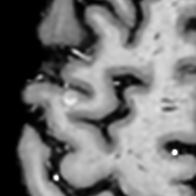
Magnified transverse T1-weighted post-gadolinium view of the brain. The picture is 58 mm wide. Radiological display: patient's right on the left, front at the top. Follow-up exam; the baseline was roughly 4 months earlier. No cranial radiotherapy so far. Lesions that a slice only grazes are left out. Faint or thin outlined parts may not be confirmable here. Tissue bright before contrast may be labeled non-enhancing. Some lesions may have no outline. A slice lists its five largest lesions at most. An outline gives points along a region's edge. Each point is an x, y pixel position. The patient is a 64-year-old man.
- An enhancing metastasis, 6 × 5 mm, lies in the right frontal lobe. Position: outline 64,88 78,92 74,106 62,105.